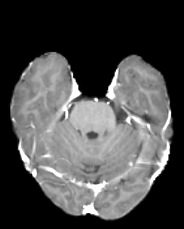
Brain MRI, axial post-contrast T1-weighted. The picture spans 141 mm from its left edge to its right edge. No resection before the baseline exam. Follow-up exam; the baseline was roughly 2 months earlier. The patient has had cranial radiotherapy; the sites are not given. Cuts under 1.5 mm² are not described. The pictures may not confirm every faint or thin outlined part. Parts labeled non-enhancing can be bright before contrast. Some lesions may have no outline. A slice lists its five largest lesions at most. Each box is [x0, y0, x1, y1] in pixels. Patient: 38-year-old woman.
Near the tentorium on the left there is an enhancing metastasis, 4 mm. Position: box [129, 162, 133, 166].